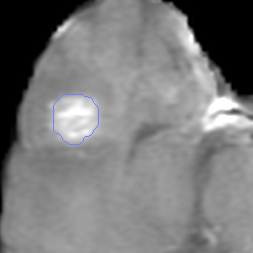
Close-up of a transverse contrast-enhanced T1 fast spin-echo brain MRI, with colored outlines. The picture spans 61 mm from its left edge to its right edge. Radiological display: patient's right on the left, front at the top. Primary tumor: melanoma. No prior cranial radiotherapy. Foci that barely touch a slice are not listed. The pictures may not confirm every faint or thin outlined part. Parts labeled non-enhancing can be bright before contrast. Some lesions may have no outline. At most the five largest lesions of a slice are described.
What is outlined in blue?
A metastasis, 12 × 12 mm, lies in the right temporal lobe.